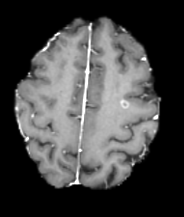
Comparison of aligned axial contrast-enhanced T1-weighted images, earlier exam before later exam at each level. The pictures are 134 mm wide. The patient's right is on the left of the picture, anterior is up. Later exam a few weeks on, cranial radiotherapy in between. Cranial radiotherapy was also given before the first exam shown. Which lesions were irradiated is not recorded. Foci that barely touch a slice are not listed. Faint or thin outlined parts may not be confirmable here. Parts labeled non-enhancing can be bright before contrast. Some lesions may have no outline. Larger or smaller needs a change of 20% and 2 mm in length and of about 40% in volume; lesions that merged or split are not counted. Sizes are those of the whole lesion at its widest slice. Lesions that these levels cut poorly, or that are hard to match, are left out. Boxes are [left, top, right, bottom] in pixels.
Level 1, earlier: lesion in the left frontal lobe, 8 mm, faint, box [121, 100, 129, 108].
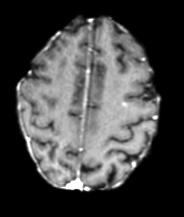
Level 1, later: the lesion in the left frontal lobe has shrunk from 8 to 4 mm (volume 0.18 to 0.03 mL), box [123, 102, 128, 107].
- Among the lesions described: one smaller.